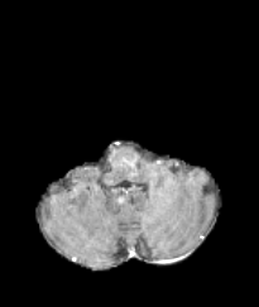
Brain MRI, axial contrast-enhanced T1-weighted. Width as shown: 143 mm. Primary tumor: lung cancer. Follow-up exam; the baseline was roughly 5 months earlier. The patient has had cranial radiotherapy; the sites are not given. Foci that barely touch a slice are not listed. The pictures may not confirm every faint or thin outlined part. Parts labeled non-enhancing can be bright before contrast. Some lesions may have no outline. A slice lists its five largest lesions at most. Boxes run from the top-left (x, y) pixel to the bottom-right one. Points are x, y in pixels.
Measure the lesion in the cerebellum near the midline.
About 5 mm.
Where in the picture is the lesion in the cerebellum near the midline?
Box (117, 196) to (124, 204).
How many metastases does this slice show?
One: 5 mm in the cerebellum near the midline.